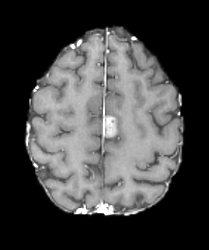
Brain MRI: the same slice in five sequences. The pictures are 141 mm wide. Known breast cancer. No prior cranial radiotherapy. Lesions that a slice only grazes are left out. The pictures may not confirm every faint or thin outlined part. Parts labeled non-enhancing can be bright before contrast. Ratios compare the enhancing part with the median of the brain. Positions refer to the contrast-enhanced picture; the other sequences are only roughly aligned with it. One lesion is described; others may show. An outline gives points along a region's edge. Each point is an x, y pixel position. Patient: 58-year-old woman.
T1-weighted post-gadolinium image.
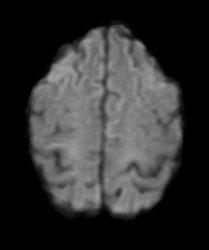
Diffusion-weighted image.
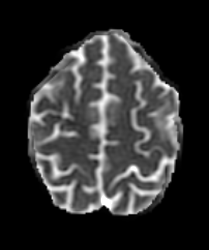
ADC map.
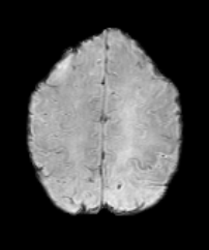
Susceptibility-weighted image.
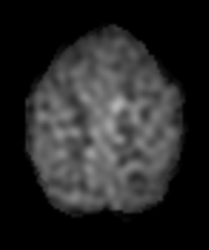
ASL perfusion image.
There is an enhancing metastasis in the left cerebral hemisphere, measuring 16 × 10 mm. In the picture: outline (108, 115) (112, 115) (113, 117) (117, 118) (117, 134) (113, 138) (107, 139) (104, 137) (104, 133) (107, 130) (104, 127) (104, 122) (106, 120) (105, 117). The ADC of the enhancing part is about 1.2 times that of brain. There is no marked susceptibility signal loss in it. The ASL signal of the enhancing part is about 2.0 times that of brain.